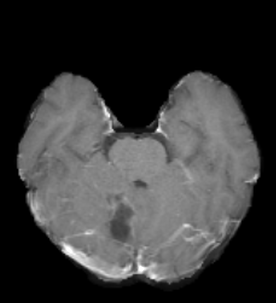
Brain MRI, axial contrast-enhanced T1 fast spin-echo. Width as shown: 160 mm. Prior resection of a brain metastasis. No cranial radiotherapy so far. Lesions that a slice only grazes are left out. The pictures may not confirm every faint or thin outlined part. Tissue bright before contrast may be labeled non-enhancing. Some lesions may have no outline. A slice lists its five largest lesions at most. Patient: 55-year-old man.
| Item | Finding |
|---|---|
| Cavity | in the right cerebellar hemisphere, 32 × 17 mm |